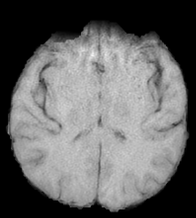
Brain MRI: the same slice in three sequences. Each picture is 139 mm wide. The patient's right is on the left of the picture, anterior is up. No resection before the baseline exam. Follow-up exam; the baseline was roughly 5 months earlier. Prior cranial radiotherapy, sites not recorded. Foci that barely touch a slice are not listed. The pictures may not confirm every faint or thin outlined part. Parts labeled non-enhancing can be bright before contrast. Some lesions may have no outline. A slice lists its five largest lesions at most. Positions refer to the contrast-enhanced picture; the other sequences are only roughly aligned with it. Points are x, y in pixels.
Pre-contrast T1-weighted image.
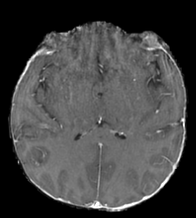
Contrast-enhanced T1-weighted image.
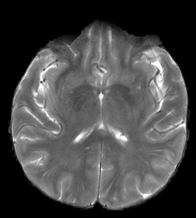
T2-weighted image.
- Two metastases lie at this level.
- A thin, surface-based enhancing metastasis over the right cerebral hemisphere measures 116 mm from end to end in three parts. Position: parts at (42, 51) and (37, 185) and (64, 201).
- A thin, surface-based enhancing metastasis, 118 mm from end to end in two parts, lies over the left cerebral hemisphere. In the picture: parts at (117, 208) and (171, 58).